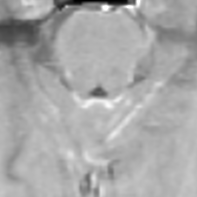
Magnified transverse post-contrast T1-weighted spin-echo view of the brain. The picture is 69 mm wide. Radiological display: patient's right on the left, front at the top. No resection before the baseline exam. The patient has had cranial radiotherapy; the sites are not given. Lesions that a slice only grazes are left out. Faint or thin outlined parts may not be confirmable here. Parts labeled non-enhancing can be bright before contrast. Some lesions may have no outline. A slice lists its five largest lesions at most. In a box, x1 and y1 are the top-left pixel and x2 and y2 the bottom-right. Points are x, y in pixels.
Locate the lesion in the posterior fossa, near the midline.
Box x1=87 y1=93 x2=122 y2=106.
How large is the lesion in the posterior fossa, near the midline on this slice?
About 12 × 4 mm.